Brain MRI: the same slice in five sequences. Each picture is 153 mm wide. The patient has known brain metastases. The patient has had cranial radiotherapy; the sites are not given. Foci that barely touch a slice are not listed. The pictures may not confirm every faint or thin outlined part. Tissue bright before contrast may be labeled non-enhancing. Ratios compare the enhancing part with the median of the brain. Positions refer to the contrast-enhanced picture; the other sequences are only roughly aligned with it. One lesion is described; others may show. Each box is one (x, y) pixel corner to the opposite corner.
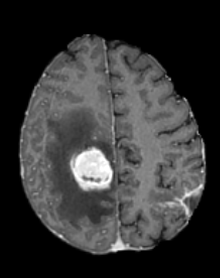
Contrast-enhanced T1-weighted image.
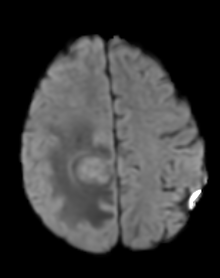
Diffusion-weighted image.
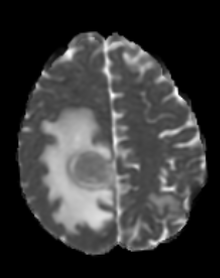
ADC map.
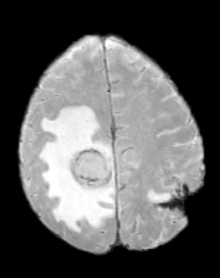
Susceptibility-weighted image.
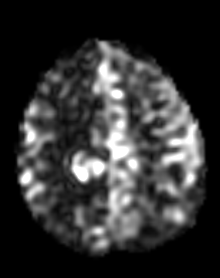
Arterial spin labeling perfusion image.
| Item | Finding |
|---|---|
| Lesion | enhancing lesion in the right cerebral hemisphere, 35 × 31 mm, small non-enhancing parts; box (70, 146) to (114, 192) |
| ADC | ratio 1.6 |
| Susceptibility | no marked signal loss |
| Perfusion | ratio 1.1 |